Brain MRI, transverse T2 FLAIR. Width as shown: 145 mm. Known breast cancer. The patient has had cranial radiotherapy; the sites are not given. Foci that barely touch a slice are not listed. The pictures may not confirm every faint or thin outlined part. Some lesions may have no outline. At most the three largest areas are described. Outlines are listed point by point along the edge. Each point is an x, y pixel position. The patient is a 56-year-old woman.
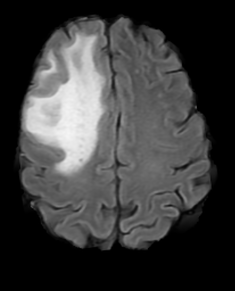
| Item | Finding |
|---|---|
| Edema 1 | 89 × 49 mm in the right frontal lobe; outline 76,33 97,37 93,56 106,79 102,92 106,111 90,161 78,173 63,175 56,172 56,163 64,155 27,133 25,113 30,96 44,92 38,89 37,74 49,66 48,53 53,51 62,67 61,48 70,44, leaving out outline 56,111 59,113 58,118 49,118 50,114 |